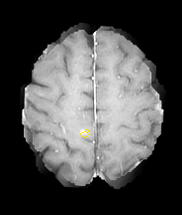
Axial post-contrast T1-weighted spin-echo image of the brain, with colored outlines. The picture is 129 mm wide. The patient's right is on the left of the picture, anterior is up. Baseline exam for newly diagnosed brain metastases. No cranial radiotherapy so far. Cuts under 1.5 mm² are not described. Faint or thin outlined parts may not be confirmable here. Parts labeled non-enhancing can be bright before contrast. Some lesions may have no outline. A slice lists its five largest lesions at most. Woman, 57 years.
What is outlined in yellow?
In the right frontoparietal region there is a faint lesion, 6 × 4 mm.